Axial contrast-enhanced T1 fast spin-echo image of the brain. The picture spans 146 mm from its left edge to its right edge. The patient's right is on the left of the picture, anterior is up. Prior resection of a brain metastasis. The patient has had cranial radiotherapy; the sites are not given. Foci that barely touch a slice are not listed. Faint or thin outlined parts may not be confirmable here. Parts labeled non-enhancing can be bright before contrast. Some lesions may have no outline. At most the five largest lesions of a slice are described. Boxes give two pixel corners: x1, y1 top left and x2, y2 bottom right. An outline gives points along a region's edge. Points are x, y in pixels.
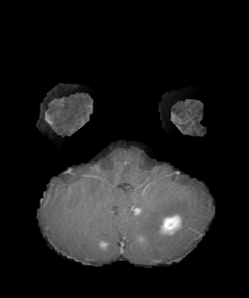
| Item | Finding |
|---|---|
| Lesions on this slice | 3 |
| Lesion 1 | enhancing nodule in the right cerebellar hemisphere, 4 mm; box x1=102 y1=241 x2=109 y2=246 |
| Lesion 2 | enhancing nodule in the left medial cerebellum, 6 × 5 mm; outline 135,207 142,209 139,217 131,215 |
| Lesion 3 | enhancing lesion in the left cerebellar hemisphere, 16 × 12 mm, small non-enhancing parts; outline 173,214 181,216 182,227 174,234 163,237 160,234 161,220 |